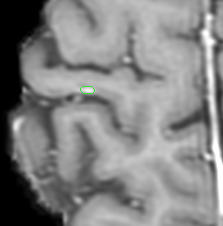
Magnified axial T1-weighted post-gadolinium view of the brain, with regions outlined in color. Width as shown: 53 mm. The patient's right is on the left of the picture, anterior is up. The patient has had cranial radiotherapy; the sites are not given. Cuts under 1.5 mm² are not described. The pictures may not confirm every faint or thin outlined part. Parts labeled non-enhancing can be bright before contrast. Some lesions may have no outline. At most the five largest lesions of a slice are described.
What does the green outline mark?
An enhancing metastasis in the right frontoparietal region measures 3 mm.